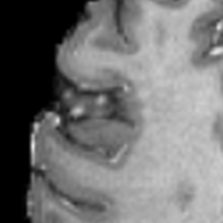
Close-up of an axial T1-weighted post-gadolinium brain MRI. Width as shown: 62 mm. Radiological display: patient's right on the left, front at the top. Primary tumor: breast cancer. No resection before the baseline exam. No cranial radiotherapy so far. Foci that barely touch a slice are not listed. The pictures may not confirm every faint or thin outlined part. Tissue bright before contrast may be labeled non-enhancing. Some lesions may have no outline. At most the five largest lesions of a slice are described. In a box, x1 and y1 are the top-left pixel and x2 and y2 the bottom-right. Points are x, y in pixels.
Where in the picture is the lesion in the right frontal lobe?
Box x1=94 y1=94 x2=107 y2=105.
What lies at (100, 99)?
An enhancing metastasis, 4 mm, lies in the right frontal lobe.